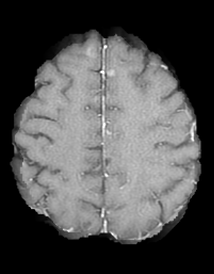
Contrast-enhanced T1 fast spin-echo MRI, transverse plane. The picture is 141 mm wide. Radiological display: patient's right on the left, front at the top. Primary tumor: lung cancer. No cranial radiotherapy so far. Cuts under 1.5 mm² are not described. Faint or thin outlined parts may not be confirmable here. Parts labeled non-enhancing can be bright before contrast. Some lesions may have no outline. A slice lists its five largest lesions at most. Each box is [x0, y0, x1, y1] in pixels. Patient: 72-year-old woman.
Two lesions are outlined on this slice. A faint lesion in the right frontal lobe measures 7 × 6 mm. Location in the picture: box [86, 50, 96, 59]. A lesion in the left frontal lobe measures 7 × 5 mm. Its enhancement is faint at this level. In the picture: box [106, 70, 116, 78].